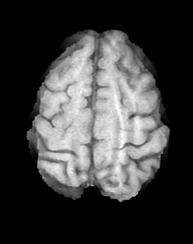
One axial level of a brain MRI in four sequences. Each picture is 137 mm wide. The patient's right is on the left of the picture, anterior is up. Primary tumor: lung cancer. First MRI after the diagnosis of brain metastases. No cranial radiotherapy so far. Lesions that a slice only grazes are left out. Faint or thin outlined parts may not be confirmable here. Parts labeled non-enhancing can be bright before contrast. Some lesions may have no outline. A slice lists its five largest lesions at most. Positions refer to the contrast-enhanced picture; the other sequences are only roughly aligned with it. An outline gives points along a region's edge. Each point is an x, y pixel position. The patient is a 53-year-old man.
Pre-contrast T1-weighted image.
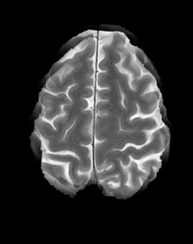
T2-weighted image.
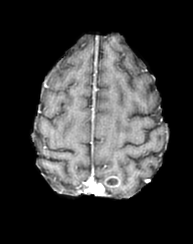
Post-contrast T1-weighted image.
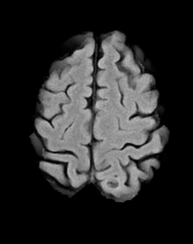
T2 FLAIR image.
- In the left parietal lobe there is an enhancing metastasis, 13 × 10 mm. A rim of enhancement surrounds a non-enhancing core. In the picture: outline (110, 175) (115, 175) (120, 178) (121, 180) (120, 187) (108, 188) (103, 184) (105, 178).